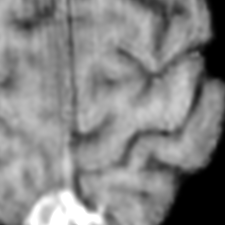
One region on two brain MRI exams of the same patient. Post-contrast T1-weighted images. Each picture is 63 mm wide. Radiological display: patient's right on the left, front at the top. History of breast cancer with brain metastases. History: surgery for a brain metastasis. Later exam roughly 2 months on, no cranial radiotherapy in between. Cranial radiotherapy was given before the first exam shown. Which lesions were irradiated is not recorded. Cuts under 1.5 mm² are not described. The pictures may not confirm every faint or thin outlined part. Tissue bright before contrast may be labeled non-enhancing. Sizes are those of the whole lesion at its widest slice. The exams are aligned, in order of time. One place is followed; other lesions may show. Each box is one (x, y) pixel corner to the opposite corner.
First exam: no lesion outlined at this place.
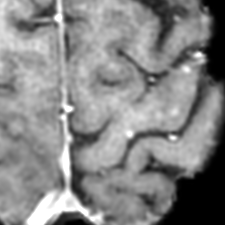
Second exam: 3 mm, 0.01 mL, box (125, 129) to (134, 137).
- A lesion in the left frontoparietal region is followed.
- On the second exam, it is new, measuring 3 mm.